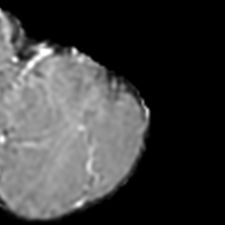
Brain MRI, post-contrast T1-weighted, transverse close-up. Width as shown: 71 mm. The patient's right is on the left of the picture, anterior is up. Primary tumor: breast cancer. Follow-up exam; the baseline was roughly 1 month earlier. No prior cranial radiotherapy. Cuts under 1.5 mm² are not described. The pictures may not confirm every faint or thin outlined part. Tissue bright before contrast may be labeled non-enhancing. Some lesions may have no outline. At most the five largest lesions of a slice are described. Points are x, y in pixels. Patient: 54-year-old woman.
A poorly enhancing lesion in the left cerebellar hemisphere measures 3 mm. Position: (81, 128).